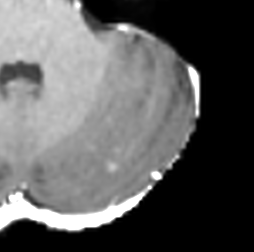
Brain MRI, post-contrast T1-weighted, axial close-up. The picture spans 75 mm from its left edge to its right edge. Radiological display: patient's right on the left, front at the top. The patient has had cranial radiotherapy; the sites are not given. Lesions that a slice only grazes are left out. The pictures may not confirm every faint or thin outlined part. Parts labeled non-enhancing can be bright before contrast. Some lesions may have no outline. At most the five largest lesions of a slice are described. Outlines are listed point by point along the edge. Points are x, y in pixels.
A lesion in the left cerebellar hemisphere measures 5 × 4 mm. Its enhancement is faint at this level. Position: outline (105, 158) (110, 158) (112, 162) (118, 164) (115, 172) (104, 172) (103, 161).